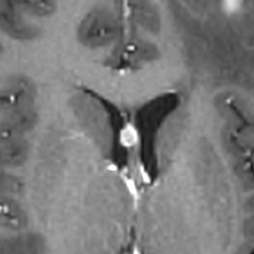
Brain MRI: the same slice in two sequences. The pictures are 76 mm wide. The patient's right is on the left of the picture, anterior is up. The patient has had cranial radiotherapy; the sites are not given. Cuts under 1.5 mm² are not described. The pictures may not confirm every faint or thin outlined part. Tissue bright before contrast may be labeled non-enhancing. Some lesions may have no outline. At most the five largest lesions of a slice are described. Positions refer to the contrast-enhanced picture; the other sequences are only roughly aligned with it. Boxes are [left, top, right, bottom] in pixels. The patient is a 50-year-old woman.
Contrast-enhanced T1-weighted image.
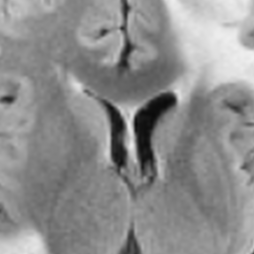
T2 FLAIR image.
An enhancing lesion, 8 × 6 mm, lies near the midline. Location in the picture: box [120, 123, 137, 148]. In the left frontal lobe there is a metastatic lesion, 8 × 6 mm in the part shown. Surrounding edema measures 39 × 37 mm on this slice. Location in the picture: box [220, 0, 244, 16].